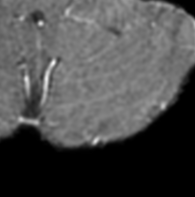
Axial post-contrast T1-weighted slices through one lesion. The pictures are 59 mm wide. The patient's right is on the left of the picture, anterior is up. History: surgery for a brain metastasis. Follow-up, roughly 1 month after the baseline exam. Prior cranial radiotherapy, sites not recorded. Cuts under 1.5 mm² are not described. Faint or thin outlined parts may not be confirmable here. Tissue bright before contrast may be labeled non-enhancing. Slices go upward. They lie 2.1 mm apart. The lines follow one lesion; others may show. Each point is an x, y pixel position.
Slice 1: the lesion has no outline here.
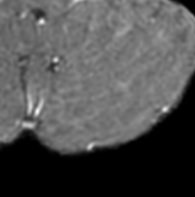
Slice 2: 3 mm, faint, (122, 84).
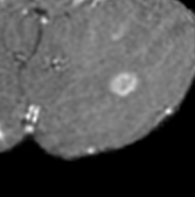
Slice 3: 10 × 8 mm, (121, 85).
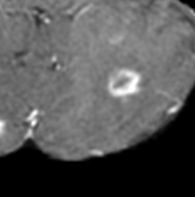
Slice 4: 12 × 11 mm, with a non-enhancing core, (124, 83).
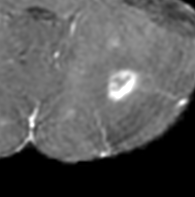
Slice 5: 12 × 9 mm, (121, 83).
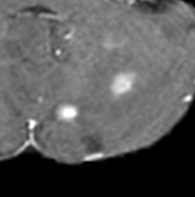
Slice 6: 9 × 7 mm, (122, 82).
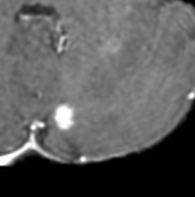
Slice 7: the lesion has no outline here.
Findings: There is an enhancing metastasis in the left cerebellar hemisphere. Overall size: 12 × 11 mm axially, 11 mm craniocaudally; volume 0.59 mL. The non-enhancing core makes up 9% of its volume.